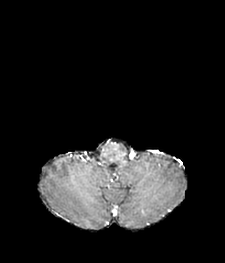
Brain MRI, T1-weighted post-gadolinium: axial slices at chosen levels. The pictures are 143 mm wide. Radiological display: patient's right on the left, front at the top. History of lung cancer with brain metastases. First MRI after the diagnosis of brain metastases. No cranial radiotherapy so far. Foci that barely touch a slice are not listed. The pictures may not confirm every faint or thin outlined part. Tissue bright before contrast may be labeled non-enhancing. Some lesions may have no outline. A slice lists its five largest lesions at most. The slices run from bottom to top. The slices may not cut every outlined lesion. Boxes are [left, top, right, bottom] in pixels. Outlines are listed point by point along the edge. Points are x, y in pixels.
Slice 1: Enhancing metastasis in the left cerebellar hemisphere, 4 mm, box [141, 209, 145, 215].
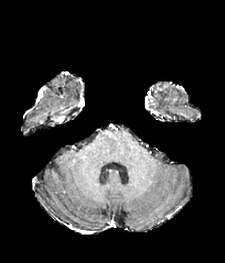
Slice 2: No lesion marked on this slice.
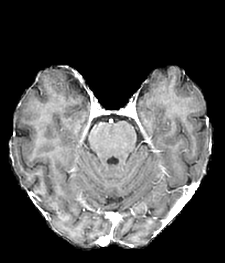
Slice 3: No metastasis recorded here.
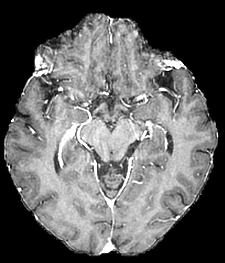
Slice 4: No lesion marked on this slice.
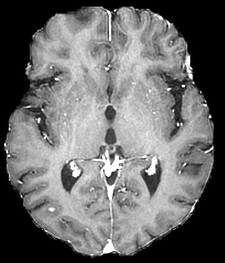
Slice 5: Enhancing lesion in the right parieto-occipital region, 6 × 3 mm, box [47, 206, 56, 211].
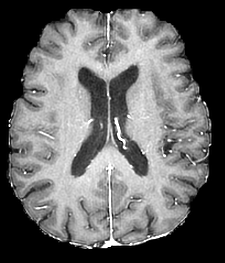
Slice 6: No lesion marked on this slice.
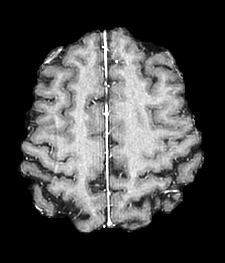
Slice 7: Faint lesion in the left frontoparietal region, 2 mm, box [153, 139, 155, 142].
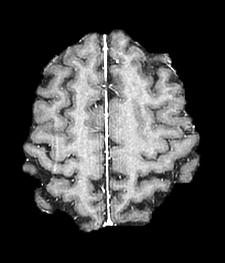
Slice 8: Enhancing metastasis in the right frontal lobe, 2 mm, box [58, 77, 60, 79].
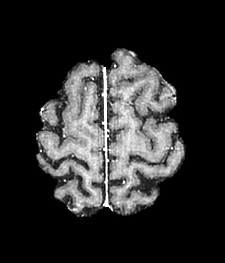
Slice 9: No metastasis recorded here.
- Number of metastases: four; total tumor volume 0.06 mL.
- The largest by volume, 6 × 3 mm, is in the right parieto-occipital region.
- Three lie above the tentorium and one below it.